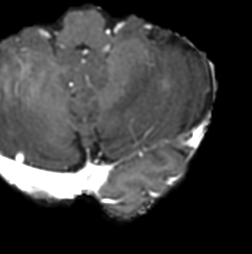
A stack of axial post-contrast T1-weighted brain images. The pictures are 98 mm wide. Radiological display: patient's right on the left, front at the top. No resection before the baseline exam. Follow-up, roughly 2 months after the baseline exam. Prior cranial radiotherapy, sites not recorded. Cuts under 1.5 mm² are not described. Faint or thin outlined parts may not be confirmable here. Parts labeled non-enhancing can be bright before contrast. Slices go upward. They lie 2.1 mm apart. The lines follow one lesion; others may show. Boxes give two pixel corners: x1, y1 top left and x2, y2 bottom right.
Slice 1: the lesion has no outline here.
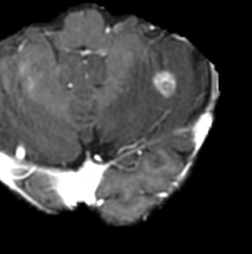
Slice 2: 10 × 9 mm, box x1=153 y1=73 x2=176 y2=96.
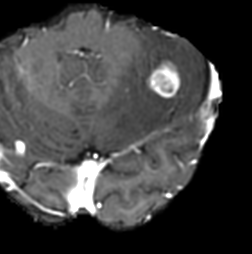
Slice 3: 16 × 14 mm, box x1=147 y1=59 x2=181 y2=98.
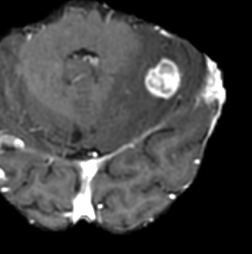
Slice 4: 17 × 15 mm, box x1=145 y1=57 x2=181 y2=99.
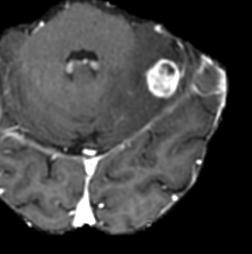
Slice 5: 17 × 15 mm, box x1=143 y1=57 x2=183 y2=98.
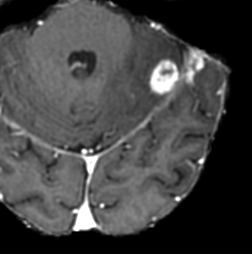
Slice 6: 16 × 12 mm, box x1=149 y1=59 x2=181 y2=95.
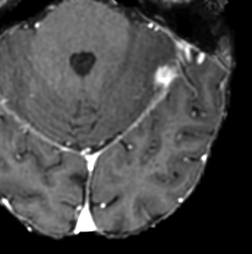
Slice 7: 11 × 9 mm, box x1=152 y1=64 x2=176 y2=89.
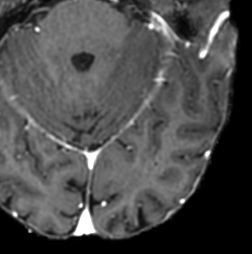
Slice 8: 2 mm, box x1=159 y1=77 x2=163 y2=80.
There is an enhancing metastasis in the left posterior fossa. It measures 17 × 15 mm in the axial plane and 15 mm in total height, with a volume of 1.6 mL. About 6% of the lesion does not enhance.